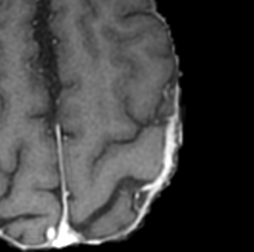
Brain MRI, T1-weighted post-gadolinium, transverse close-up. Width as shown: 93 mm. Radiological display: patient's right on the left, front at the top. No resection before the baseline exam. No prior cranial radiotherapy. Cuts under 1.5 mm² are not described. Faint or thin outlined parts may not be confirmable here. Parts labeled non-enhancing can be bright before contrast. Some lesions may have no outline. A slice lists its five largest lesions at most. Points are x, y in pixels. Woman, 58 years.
Findings: There is a sheet-like enhancing lesion over the left frontoparietal region, measuring 28 mm long and up to 4 mm thick. Position: (170, 142).
Impression: Sheet-like enhancing lesion over the left frontoparietal region.